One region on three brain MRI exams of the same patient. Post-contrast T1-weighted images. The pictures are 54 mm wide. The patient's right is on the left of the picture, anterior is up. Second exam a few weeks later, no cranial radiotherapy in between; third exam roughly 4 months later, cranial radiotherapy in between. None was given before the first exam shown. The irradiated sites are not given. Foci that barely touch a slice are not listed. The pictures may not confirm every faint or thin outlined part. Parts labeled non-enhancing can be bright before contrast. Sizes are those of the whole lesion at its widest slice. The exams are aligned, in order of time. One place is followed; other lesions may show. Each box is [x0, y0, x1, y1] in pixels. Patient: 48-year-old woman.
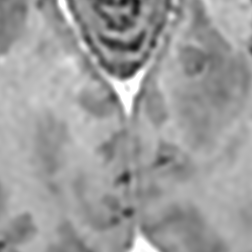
First exam: 5 mm, 0.02 mL, faint, box [61, 54, 78, 73].
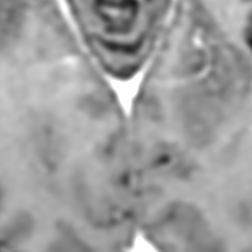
Second exam: 5 × 4 mm, 0.02 mL, box [62, 57, 81, 74].
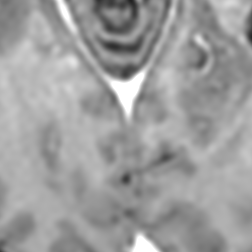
Third exam: 4 mm, 0.009 mL, box [69, 56, 80, 67].
{"lesion": "metastasis near the tentorium on the right", "second exam": "measures 5 mm against 5 mm before (volume 0.02 to 0.02 mL)", "third exam": "measures 4 mm against 5 mm before (volume 0.02 to 0.009 mL)"}